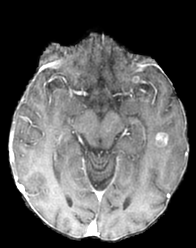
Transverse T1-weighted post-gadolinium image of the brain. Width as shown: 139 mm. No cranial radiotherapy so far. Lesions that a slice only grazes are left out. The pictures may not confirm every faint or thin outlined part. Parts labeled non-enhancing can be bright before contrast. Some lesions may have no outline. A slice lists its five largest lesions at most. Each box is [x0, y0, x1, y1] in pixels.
This slice shows two metastases. There is a metastasis in the left frontotemporal region, measuring 7 × 6 mm. In the picture: box [132, 76, 140, 84]. There is an enhancing lesion in the left temporal lobe, measuring 12 × 11 mm. Location in the picture: box [155, 132, 169, 147].